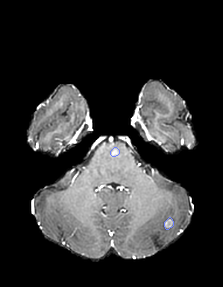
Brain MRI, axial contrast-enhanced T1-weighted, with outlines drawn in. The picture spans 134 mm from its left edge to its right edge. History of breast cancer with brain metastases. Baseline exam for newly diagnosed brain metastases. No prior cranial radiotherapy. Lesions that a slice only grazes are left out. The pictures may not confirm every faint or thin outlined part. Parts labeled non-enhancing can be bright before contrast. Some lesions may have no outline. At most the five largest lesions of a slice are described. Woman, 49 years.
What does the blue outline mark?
An enhancing metastasis in the brainstem measures 5 × 5 mm. In the left cerebellar hemisphere there is an enhancing metastasis, 7 × 5 mm.